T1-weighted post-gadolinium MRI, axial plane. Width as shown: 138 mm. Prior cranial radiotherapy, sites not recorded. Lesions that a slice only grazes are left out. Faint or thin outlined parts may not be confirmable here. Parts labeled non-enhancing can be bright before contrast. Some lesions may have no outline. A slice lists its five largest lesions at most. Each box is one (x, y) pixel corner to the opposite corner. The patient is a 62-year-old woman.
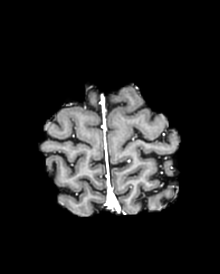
{"lesion 1": "enhancing lesion in the left frontoparietal region, 2 mm; box (138, 140) to (141, 142)"}